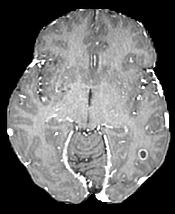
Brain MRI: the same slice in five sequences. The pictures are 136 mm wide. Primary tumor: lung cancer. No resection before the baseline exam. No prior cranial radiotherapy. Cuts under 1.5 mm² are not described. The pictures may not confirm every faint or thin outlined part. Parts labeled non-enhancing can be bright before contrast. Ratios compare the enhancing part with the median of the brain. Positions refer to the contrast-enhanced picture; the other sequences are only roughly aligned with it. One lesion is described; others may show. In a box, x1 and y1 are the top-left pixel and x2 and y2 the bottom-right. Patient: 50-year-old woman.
Post-contrast T1-weighted image.
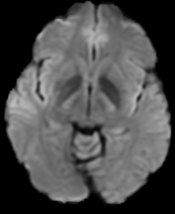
Diffusion-weighted image.
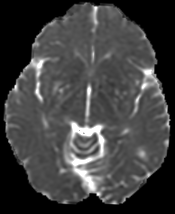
ADC map.
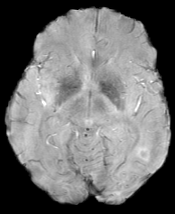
Susceptibility-weighted image.
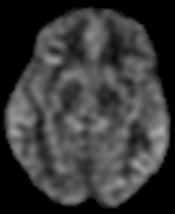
Arterial spin labeling perfusion image.
Findings: An enhancing lesion, 10 × 9 mm, lies in the left temporal lobe. Its center does not enhance. Location in the picture: box x1=138 y1=149 x2=148 y2=161. The ADC of the enhancing part is about 1.3 times that of brain. There is no marked susceptibility signal loss in it. The ASL signal of the enhancing part is about 1.4 times that of brain.